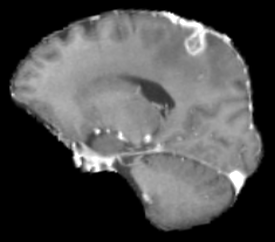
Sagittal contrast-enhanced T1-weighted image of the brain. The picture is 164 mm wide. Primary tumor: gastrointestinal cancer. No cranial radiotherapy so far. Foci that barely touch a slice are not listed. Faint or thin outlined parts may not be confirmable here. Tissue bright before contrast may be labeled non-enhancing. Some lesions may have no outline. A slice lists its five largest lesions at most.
- Postoperative cavity in the right frontoparietal region, 12 × 11 mm.
- There is enhancing tissue at the cavity margin in the right frontoparietal region, measuring 19 mm long and up to 6 mm thick.